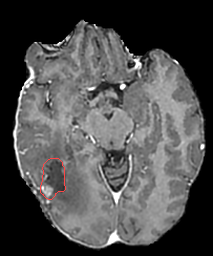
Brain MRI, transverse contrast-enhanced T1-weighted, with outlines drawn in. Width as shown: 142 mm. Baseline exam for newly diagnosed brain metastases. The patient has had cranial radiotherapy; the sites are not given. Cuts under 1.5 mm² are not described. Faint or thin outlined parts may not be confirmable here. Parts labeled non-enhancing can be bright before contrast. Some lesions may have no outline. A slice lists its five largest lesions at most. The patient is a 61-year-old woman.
Red: surgical cavity.
{"cavity": "in the right temporal lobe, 28 × 18 mm"}